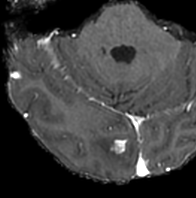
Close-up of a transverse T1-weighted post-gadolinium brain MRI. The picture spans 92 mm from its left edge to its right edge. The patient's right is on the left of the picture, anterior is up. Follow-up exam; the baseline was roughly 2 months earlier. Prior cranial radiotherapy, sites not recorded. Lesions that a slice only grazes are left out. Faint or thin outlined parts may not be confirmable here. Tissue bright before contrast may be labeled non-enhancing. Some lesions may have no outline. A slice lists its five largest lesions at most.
An enhancing lesion, 8 × 7 mm, lies in the right occipital lobe.